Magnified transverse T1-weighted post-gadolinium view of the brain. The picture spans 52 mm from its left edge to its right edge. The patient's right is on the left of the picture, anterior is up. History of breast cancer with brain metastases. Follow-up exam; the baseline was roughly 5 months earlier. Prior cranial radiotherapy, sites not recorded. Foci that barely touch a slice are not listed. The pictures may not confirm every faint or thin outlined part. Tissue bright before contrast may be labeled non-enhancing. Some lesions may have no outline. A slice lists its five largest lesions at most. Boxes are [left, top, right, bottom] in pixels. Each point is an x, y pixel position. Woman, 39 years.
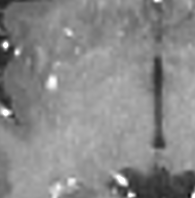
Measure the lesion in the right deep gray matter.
About 5 mm.
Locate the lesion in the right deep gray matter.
Box [44, 74, 57, 91].
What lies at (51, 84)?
There is an enhancing nodule in the right deep gray matter, measuring 5 mm.